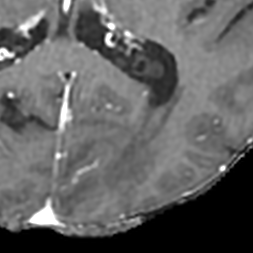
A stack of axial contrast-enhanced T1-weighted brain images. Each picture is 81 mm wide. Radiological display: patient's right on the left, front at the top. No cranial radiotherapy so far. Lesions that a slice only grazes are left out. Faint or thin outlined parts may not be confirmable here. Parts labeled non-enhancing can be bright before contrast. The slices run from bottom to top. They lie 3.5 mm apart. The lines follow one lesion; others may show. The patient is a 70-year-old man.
Slice 1: the lesion has no outline here.
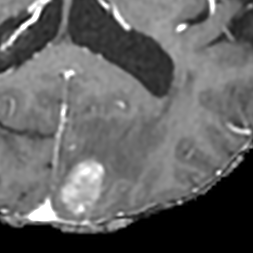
Slice 2: 20 × 14 mm.
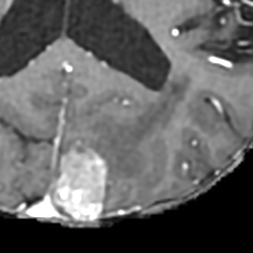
Slice 3: 24 × 20 mm.
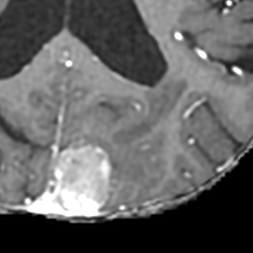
Slice 4: 26 × 21 mm.
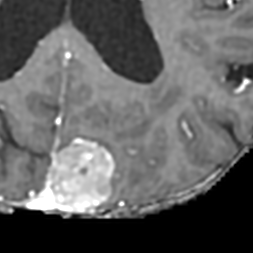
Slice 5: 25 × 23 mm.
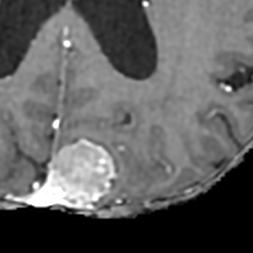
Slice 6: 24 × 22 mm.
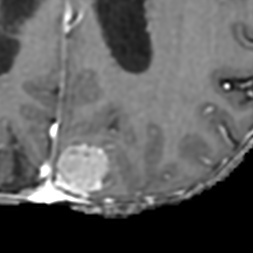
Slice 7: 20 × 19 mm.
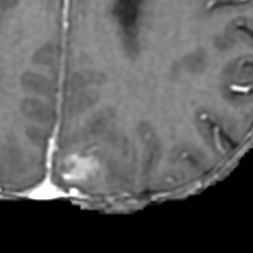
Slice 8: 12 × 10 mm.
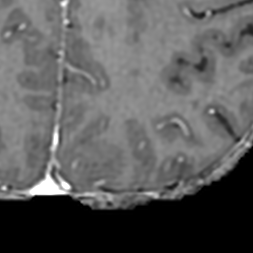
Slice 9: the lesion has no outline here.
- The images show an enhancing mass in the left parieto-occipital region.
- It measures 26 × 21 mm in the axial plane and 27 mm in total height, with a volume of 7.1 mL.